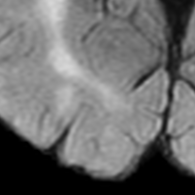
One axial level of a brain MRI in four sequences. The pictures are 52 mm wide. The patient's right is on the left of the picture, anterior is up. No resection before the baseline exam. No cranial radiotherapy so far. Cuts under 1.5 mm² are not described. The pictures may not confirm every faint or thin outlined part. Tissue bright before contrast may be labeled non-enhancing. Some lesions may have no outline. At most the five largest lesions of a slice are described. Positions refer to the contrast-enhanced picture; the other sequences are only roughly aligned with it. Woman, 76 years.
T2 FLAIR image.
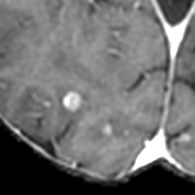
T1-weighted post-gadolinium image.
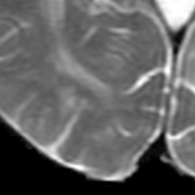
T2-weighted image.
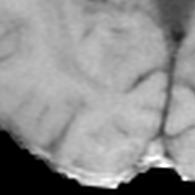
Pre-contrast T1-weighted image.
An enhancing metastasis, 6 × 6 mm, lies in the right occipital lobe. Bright T2/FLAIR signal (edema) of 6 × 4 mm is outlined beside it. There is an enhancing lesion in the right occipital lobe, measuring 2 mm. There is a metastasis in the paramedian occipital region, measuring 2 mm. There is no edema around it at this level.